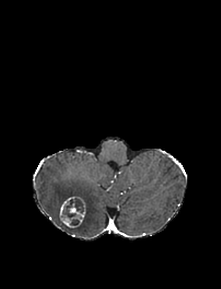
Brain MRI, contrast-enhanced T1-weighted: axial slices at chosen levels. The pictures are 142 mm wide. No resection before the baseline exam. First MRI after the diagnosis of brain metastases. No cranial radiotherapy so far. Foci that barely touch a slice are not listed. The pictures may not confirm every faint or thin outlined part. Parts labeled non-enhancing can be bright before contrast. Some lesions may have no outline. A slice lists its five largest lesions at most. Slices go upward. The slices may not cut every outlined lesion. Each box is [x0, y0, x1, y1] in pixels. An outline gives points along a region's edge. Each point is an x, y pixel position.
Slice 1: Enhancing metastasis in the right cerebellar hemisphere, 22 × 17 mm.
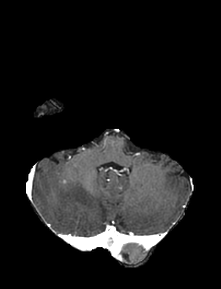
Slice 2: Enhancing lesion in the right cerebellar hemisphere, 3 mm.
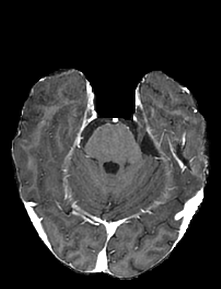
Slice 3: No metastasis is outlined at this level.
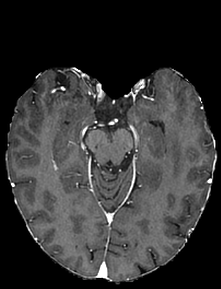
Slice 4: No metastasis recorded here.
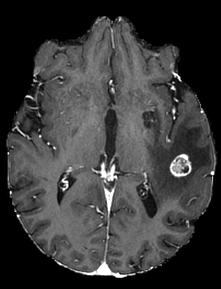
Slice 5: Metastatic lesion in the left temporal lobe, 17 × 15 mm.
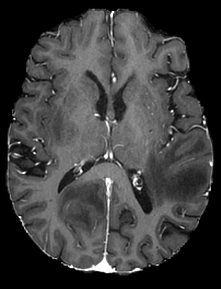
Slice 6: No metastasis recorded here.
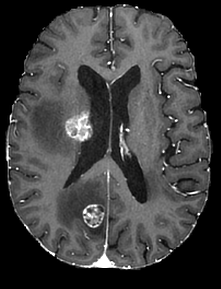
Slice 7: Enhancing metastasis in the right cerebral hemisphere, 22 × 20 mm; metastasis in the right parietal lobe, 17 × 15 mm.
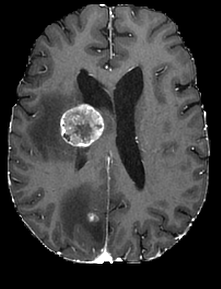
Slice 8: Enhancing mass in the right cerebral hemisphere, 30 × 28 mm; metastatic lesion in the right parietal lobe, 9 × 6 mm.
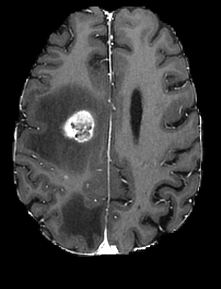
Slice 9: Metastasis in the right cerebral hemisphere, 22 × 21 mm; poorly enhancing lesion in the right frontoparietal region, 4 mm, box [63, 175, 69, 179].
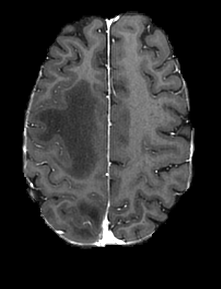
Slice 10: No lesion marked on this slice.
The exam shows six outlined metastases, 18 mL in all. The largest by volume lies in the right cerebral hemisphere and measures 30 × 28 mm. Four lie above the tentorium and two below it.